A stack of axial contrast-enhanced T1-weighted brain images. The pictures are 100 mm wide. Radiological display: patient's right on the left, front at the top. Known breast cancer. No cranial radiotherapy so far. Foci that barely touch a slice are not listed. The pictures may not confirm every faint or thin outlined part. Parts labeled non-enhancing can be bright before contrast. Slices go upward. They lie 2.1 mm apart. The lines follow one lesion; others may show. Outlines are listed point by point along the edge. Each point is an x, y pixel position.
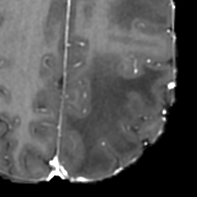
Slice 1: the lesion has no outline here.
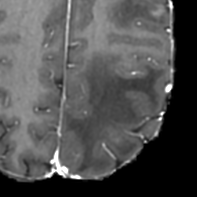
Slice 2: 7 × 5 mm, faint, outline 111,130 116,130 117,131 117,135 114,134 112,136 117,139 119,139 119,142 112,142 110,140 111,138 109,135.
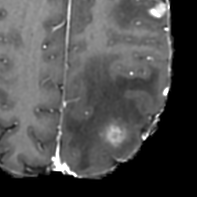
Slice 3: 13 × 12 mm, outline 109,124 117,124 123,127 127,133 120,146 110,146 102,136 105,127.
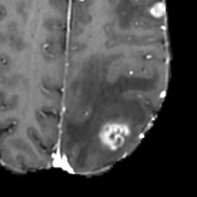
Slice 4: 17 × 15 mm, outline 107,121 122,121 130,126 130,136 115,152 106,149 99,139 100,129.
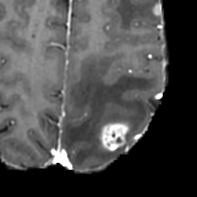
Slice 5: 18 × 15 mm, outline 111,121 125,121 130,126 130,133 122,148 107,152 101,146 99,134 101,127.
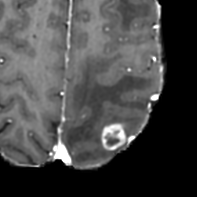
Slice 6: 17 × 15 mm, with a non-enhancing core, outline 114,121 126,126 128,142 121,149 107,152 101,144 101,131 105,125 112,124.
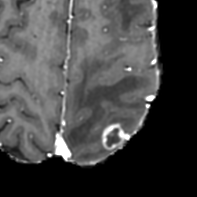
Slice 7: 15 × 13 mm, with a non-enhancing core, outline 114,123 121,124 128,134 122,146 109,152 103,148 101,134 107,125.
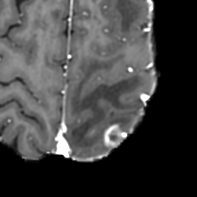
Slice 8: 13 × 11 mm, outline 113,124 118,124 120,128 125,131 123,134 125,137 120,146 107,148 103,141 103,135 105,130.
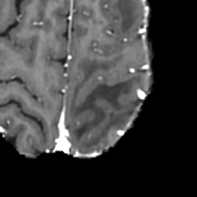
Slice 9: 7 × 5 mm, outline 110,130 117,130 118,132 118,136 112,142 109,142 107,139 107,134.
- There is a metastatic lesion in the left parietal lobe.
- It measures 18 × 15 mm in the axial plane and 15 mm in total height, with a volume of 1.9 mL.
- About 11% of the lesion does not enhance.